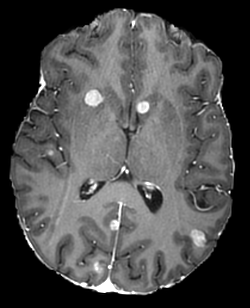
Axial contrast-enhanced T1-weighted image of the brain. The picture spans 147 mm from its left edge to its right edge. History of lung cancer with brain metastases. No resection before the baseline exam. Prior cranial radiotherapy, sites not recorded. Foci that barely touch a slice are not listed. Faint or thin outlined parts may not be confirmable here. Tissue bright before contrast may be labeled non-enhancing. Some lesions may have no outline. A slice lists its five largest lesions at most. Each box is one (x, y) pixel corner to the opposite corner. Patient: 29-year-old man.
This slice shows six metastases. In the right deep gray matter there is an enhancing nodule, 12 × 11 mm. In the picture: box (85, 89) to (104, 107). An enhancing metastasis in the right parieto-occipital region measures 8 × 7 mm. Location in the picture: box (93, 261) to (104, 275). In the paramedian parietal region there is a metastasis, 7 × 6 mm. Position: box (110, 219) to (119, 230). In the left cerebral hemisphere there is an enhancing nodule, 9 × 8 mm. Location in the picture: box (136, 101) to (150, 115). There is an enhancing lesion in the left parietal lobe, measuring 13 × 9 mm. Position: box (190, 229) to (207, 247).